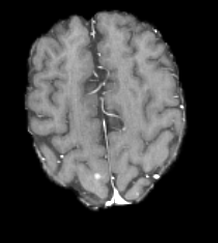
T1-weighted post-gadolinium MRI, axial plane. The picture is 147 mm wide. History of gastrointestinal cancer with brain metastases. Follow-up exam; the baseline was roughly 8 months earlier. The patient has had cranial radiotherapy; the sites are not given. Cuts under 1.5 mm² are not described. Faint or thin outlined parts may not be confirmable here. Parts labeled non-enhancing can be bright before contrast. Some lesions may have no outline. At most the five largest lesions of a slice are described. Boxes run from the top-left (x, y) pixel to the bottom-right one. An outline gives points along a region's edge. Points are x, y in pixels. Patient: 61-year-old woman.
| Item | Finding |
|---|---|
| Lesions on this slice | 2 |
| Lesion 1 | metastasis in the right frontoparietal region, 6 × 5 mm; outline 94,173 100,174 101,178 94,179 |
| Lesion 2 | enhancing lesion in the left frontoparietal region, 3 mm; box (136, 192) to (139, 195) |